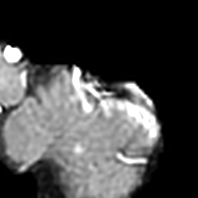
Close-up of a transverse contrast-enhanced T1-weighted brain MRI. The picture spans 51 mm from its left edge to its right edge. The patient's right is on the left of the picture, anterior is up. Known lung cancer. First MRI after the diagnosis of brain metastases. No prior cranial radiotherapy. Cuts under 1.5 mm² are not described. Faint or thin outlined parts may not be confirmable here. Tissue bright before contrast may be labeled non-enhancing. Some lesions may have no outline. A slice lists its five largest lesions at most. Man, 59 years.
Findings: There is an enhancing lesion in the left cerebellar hemisphere, measuring 3 mm.
Impression: Metastasis in the left cerebellar hemisphere.